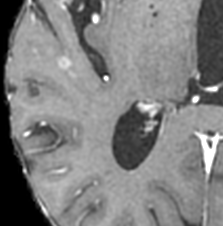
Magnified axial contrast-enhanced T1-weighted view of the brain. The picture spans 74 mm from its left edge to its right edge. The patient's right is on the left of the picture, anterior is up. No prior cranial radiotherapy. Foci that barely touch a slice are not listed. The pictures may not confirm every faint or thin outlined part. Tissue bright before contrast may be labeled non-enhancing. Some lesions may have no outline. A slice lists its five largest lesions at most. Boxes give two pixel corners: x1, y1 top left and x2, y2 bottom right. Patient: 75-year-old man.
{"lesion 1": "lesion in the right temporal lobe, 5 mm, faint; box x1=58 y1=56 x2=72 y2=69", "lesion 2": "enhancing nodule in the right temporal lobe, 4 mm in the part shown; box x1=58 y1=0 x2=67 y2=10"}